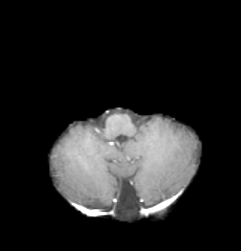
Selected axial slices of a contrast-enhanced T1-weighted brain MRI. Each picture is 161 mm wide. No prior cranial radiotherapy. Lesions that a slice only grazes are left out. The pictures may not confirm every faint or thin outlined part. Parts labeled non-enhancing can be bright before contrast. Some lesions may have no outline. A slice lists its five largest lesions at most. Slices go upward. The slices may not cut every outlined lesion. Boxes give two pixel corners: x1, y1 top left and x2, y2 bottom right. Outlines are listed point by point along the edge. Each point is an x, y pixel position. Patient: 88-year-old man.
Slice 1: No metastasis is outlined at this level.
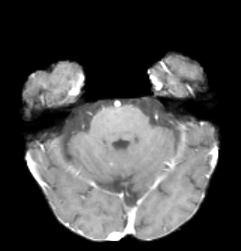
Slice 2: Faint lesion in the right medial cerebellum, 4 mm, box x1=109 y1=161 x2=114 y2=166.
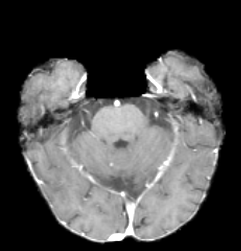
Slice 3: Enhancing metastasis in the right medial cerebellum, 4 mm; faint lesion in the left temporal lobe, 2 mm, box x1=199 y1=98 x2=202 y2=100.
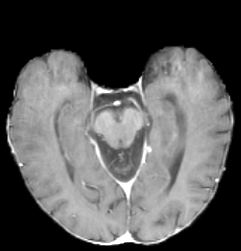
Slice 4: No metastasis recorded here.
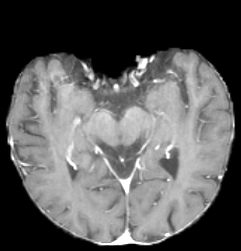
Slice 5: Lesion in the right temporal lobe, 2 mm, box x1=47 y1=181 x2=49 y2=184.
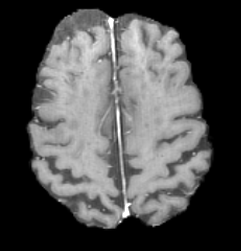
Slice 6: Poorly enhancing lesion in the paramedian frontal region, 4 mm, box x1=128 y1=117 x2=133 y2=121.
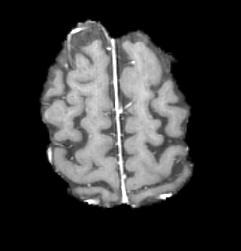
Slice 7: No lesion marked on this slice.
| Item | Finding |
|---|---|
| Metastases | 4, total 0.07 mL |
| Largest by volume | 4 mm in the paramedian frontal region |
| Compartments | 3 supratentorial, 1 infratentorial |